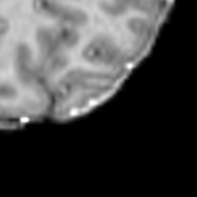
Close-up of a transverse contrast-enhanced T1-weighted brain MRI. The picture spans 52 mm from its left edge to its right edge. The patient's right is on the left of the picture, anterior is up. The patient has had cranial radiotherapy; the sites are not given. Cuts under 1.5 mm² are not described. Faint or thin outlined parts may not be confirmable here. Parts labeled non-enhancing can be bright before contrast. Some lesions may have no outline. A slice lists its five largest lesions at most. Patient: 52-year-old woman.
There is an enhancing lesion in the left parieto-occipital region, measuring 3 mm.